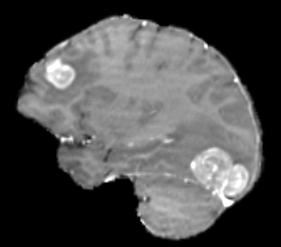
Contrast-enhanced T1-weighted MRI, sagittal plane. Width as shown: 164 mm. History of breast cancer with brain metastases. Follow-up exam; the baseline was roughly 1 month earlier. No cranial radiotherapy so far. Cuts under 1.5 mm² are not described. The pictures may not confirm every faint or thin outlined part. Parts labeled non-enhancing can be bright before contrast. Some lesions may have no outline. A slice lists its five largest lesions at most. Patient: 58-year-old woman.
- This slice shows two metastases.
- In the left frontal lobe there is an enhancing lesion, 19 × 16 mm.
- Near the tentorium on the left there is an enhancing metastasis, 36 × 25 mm. A non-enhancing core lies within it.